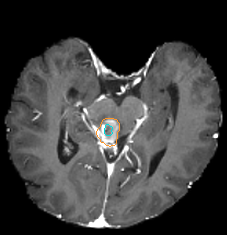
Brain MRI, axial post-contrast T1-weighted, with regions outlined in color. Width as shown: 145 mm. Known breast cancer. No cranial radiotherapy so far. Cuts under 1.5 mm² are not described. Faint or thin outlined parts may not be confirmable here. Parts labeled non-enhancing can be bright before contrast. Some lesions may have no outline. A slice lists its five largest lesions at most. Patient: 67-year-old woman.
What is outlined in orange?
In the posterior fossa, near the midline there is an enhancing metastasis, 18 × 16 mm. Its center does not enhance.
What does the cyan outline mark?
The non-enhancing core, 7 × 6 mm.